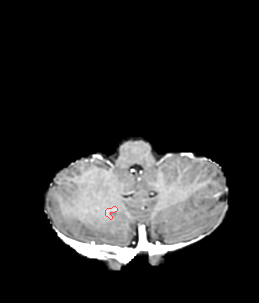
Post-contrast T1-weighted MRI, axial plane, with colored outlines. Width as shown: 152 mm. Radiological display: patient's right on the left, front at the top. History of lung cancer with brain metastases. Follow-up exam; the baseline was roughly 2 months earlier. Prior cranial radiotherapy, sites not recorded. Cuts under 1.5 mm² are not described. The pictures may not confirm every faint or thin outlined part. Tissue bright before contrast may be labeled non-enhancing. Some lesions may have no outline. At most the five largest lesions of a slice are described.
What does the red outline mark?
Enhancement along the surgical cavity in the right cerebellar hemisphere measures 8 × 6 mm. Its enhancement is faint at this level.